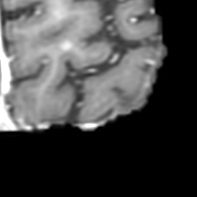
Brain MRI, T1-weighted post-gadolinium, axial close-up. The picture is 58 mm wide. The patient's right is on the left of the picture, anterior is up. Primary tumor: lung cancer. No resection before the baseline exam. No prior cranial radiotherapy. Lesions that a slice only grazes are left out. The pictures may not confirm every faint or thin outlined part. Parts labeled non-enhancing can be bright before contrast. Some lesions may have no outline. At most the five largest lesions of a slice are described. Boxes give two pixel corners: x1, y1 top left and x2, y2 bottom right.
There is a metastatic lesion in the left frontoparietal region, measuring 3 mm. In the picture: box x1=52 y1=9 x2=62 y2=16. An enhancing lesion in the left parietal lobe measures 4 mm. Location in the picture: box x1=59 y1=40 x2=73 y2=54.